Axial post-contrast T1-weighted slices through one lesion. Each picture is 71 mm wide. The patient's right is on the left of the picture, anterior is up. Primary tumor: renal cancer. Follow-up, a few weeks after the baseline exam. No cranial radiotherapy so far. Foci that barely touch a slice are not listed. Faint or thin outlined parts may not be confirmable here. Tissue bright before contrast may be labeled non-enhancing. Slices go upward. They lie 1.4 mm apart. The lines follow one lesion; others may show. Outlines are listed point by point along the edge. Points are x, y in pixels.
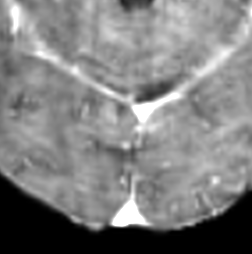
Slice 1: the lesion has no outline here.
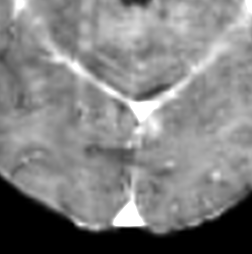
Slice 2: 6 × 5 mm, outline 147,116 155,116 159,121 156,136 146,133.
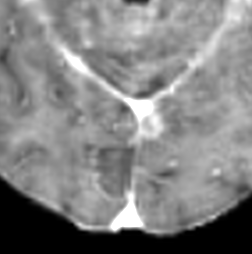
Slice 3: 8 × 8 mm, outline 147,110 164,117 163,135 139,136 140,117.
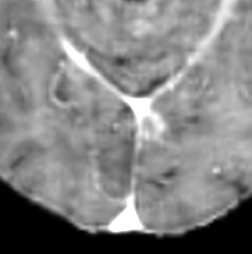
Slice 4: 10 × 9 mm, with a part labeled non-enhancing, outline 142,109 153,109 165,118 166,133 162,141 147,141 139,136.
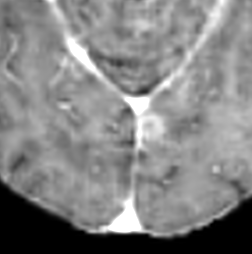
Slice 5: 9 × 8 mm, with a part labeled non-enhancing, outline 149,109 162,111 166,117 166,133 157,141 147,141 138,134 141,117.
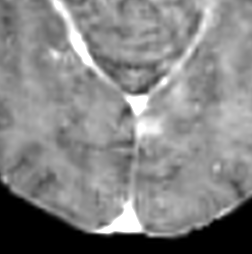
Slice 6: 8 × 7 mm, outline 142,116 162,116 164,119 163,133 152,141 138,134 138,121.
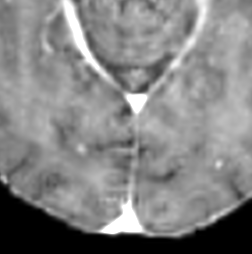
Slice 7: 7 × 6 mm, faint, outline 149,116 157,116 159,122 163,124 163,130 157,136 143,134 139,131 139,126.
The images show an enhancing lesion near the tentorium on the left. Overall size: 10 × 9 mm axially, 8 mm craniocaudally; volume 0.35 mL. The part labeled non-enhancing makes up 10% of its volume.